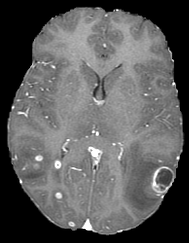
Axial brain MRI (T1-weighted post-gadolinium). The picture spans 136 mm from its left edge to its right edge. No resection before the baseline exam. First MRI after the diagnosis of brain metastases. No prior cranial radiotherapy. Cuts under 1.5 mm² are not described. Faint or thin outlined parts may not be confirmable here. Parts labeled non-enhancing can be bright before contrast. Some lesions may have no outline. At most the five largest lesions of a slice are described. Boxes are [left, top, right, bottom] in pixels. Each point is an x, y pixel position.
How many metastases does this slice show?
Six.
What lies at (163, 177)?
In the left temporoparietal region there is a ring-enhancing lesion, 23 × 16 mm. It enhances as a rim around a non-enhancing center.